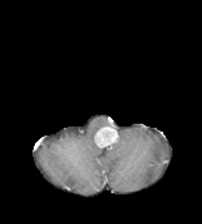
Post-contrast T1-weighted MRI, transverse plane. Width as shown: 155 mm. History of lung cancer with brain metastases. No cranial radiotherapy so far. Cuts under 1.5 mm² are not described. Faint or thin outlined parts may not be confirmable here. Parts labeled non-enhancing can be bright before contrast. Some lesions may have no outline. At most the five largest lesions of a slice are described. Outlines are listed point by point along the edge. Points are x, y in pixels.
There is an enhancing mass in the posterior fossa, near the midline, measuring 21 × 18 mm. In the picture: outline 103,126 111,126 112,128 116,129 120,135 120,141 114,144 110,149 106,147 99,149 94,144 95,133.